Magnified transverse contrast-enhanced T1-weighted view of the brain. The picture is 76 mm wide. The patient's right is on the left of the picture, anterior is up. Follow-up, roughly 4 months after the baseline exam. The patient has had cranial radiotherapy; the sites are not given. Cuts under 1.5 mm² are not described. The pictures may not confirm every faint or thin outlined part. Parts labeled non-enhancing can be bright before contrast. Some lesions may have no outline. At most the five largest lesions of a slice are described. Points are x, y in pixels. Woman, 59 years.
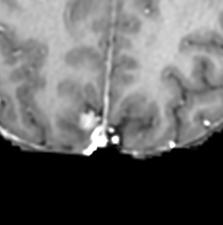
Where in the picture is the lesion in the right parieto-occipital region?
(86, 121).
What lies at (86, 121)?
In the right parieto-occipital region there is an enhancing metastasis, 8 × 7 mm.
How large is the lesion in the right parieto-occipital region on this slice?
About 8 × 7 mm.